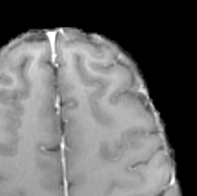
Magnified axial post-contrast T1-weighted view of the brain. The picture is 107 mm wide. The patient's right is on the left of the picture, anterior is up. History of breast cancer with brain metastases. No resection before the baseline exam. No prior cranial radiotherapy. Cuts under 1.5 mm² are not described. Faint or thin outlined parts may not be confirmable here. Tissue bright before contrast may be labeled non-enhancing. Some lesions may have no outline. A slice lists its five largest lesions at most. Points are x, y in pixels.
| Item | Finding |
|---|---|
| Lesion 1 | thin, surface-based enhancing metastasis over the right cerebral hemisphere, 24 mm long and up to 4 mm thick in the part shown, faint; (15, 43) |
| Lesion 2 | plaque-like enhancing deposit over the left frontal region, 70 mm long and up to 4 mm thick, faint; (96, 39) |